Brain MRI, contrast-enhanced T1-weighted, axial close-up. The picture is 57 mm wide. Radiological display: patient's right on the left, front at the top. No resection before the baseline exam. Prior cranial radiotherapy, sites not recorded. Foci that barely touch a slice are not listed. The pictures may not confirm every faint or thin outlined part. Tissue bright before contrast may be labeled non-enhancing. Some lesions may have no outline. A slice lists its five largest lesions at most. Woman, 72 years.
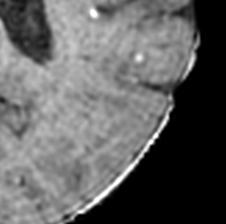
Findings: There is an enhancing metastasis in the left temporoparietal region, measuring 3 mm.
Impression: Metastasis in the left temporoparietal region.